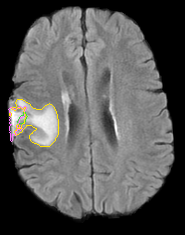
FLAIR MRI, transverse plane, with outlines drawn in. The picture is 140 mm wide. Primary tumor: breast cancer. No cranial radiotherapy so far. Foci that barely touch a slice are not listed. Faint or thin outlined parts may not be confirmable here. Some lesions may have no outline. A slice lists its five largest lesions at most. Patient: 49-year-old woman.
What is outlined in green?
Outlined tumor tissue, 10 × 5 mm, lies in the right frontoparietal region.
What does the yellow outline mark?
Edema, covering 6.5 cm² of this slice.
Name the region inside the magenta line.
There is a surgical cavity in the right frontoparietal region, 28 × 15 mm on this slice.